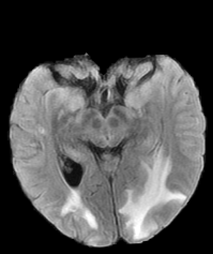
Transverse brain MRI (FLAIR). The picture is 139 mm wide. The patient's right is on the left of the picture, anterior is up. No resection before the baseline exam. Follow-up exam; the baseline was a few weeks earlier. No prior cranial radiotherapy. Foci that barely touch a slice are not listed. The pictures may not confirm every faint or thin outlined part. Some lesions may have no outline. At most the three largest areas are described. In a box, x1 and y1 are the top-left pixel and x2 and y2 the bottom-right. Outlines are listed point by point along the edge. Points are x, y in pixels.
Findings: Edema of 62 × 41 mm is seen at this level, with no outlined lesion in it. Extent of the bright signal: outline 162,149 163,155 169,157 172,164 166,185 170,190 181,192 187,198 181,206 168,204 154,212 152,216 158,224 157,230 147,239 133,240 125,229 125,218 119,210 126,199 125,191 130,187 138,188 143,185 147,178 147,172 143,167 144,164 150,165 155,154. Bright signal of 31 × 18 mm, in keeping with edema, lies around a 6 × 5 mm lesion in the right parieto-occipital region. Extent of the bright signal: box x1=61 y1=190 x2=99 y2=229.
Impression: Perilesional edema.